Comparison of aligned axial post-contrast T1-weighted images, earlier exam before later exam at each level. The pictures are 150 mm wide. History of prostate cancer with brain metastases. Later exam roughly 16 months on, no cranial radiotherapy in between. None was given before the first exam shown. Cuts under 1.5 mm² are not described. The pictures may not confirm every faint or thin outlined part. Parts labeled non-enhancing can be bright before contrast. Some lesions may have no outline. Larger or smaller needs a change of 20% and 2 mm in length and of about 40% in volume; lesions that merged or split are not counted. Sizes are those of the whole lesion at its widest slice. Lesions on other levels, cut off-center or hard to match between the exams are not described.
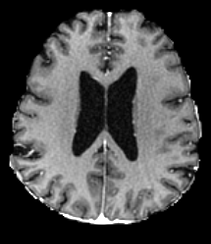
Level 1, earlier: no outline yet at the place of the later lesion.
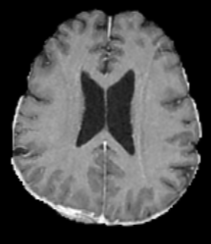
Level 1, later: the lesion over the left frontal region has newly appeared (17 mm).
{"changes": "one new"}